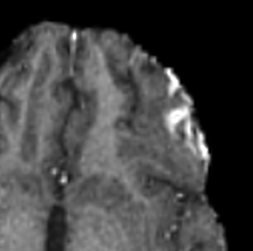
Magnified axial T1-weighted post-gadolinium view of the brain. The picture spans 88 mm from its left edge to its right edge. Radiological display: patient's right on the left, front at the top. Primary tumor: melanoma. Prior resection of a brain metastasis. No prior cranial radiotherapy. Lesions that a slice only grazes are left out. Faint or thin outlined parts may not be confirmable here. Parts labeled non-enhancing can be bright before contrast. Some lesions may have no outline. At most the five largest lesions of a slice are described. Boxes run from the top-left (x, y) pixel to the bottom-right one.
Findings: Postoperative cavity in the left frontal lobe, 7 × 3 mm. Position: box (176, 121) to (184, 142). In the left frontal lobe there is enhancing tissue at the cavity margin, 18 mm long and up to 6 mm thick. In the picture: box (163, 106) to (196, 154).
Impression: Enhancement along the surgical cavity in the left frontal lobe.